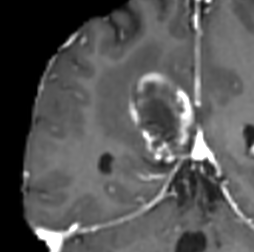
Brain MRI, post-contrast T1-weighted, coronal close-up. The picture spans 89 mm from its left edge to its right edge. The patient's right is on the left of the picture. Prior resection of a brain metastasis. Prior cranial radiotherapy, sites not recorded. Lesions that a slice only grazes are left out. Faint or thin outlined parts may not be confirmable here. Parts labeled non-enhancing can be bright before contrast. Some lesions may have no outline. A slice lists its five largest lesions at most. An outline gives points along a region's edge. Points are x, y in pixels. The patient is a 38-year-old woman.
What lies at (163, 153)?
Enhancing tissue at the cavity margin in the right cerebral hemisphere measures 34 mm long and up to 6 mm thick.
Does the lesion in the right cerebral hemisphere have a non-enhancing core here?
No non-enhancing core is outlined in it.